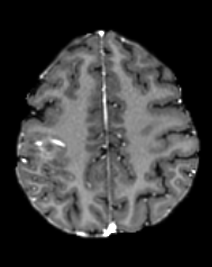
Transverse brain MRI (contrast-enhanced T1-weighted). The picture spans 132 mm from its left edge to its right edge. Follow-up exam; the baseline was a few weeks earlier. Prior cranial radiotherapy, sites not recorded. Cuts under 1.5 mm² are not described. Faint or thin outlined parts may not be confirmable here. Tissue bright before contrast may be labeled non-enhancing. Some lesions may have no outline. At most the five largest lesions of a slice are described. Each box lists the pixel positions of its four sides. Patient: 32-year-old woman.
An enhancing lesion, 19 × 16 mm, lies in the right frontoparietal region. It has a non-enhancing center. In the picture: box left=34, top=136, right=65, bottom=162.